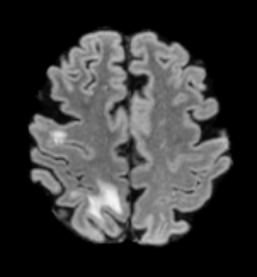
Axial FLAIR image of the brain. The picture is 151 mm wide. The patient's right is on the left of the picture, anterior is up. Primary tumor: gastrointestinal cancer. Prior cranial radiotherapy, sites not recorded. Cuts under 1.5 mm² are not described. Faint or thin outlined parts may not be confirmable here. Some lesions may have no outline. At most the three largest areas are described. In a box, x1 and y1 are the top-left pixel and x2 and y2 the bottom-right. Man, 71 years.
Findings: An area of bright signal 27 × 22 mm across, edema or treatment change, touches no outlined lesion on this slice. Extent of the bright signal: box x1=87 y1=179 x2=124 y2=224. Bright signal of 10 × 8 mm, edema or treatment change, lies around a 6 × 5 mm lesion in the right frontal lobe. Extent of the bright signal: box x1=51 y1=129 x2=67 y2=142. Edema of 6 × 4 mm is seen at this level, with no outlined lesion in it. Extent of the bright signal: box x1=71 y1=191 x2=80 y2=198.
Impression: Perilesional edema.